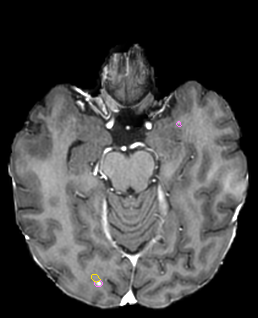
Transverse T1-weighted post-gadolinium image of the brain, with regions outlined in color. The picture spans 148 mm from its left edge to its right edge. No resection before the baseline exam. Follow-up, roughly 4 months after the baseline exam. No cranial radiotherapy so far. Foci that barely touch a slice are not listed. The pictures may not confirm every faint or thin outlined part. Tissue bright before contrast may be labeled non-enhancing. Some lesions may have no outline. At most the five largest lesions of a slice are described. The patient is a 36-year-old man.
Magenta: tumor; yellow: part labeled non-enhancing.
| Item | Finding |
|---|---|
| Lesions on this slice | 2 |
| Lesion 1 | metastasis near the tentorium on the right, 8 × 4 mm, with a part labeled non-enhancing |
| Lesion 2 | lesion in the left temporal lobe, 3 mm |